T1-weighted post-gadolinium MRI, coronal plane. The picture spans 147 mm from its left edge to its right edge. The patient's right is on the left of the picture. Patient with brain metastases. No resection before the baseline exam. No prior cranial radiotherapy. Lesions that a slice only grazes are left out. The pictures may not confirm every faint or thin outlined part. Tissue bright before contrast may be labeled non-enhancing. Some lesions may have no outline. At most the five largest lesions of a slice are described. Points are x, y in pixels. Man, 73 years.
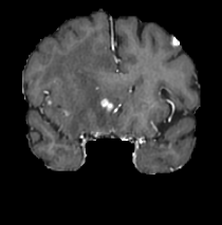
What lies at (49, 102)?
In the right fronto-insular region there is an enhancing nodule, 3 mm.
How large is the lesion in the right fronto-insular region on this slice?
About 3 mm.
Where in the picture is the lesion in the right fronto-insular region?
(49, 102).